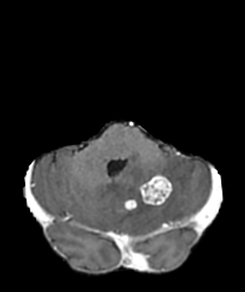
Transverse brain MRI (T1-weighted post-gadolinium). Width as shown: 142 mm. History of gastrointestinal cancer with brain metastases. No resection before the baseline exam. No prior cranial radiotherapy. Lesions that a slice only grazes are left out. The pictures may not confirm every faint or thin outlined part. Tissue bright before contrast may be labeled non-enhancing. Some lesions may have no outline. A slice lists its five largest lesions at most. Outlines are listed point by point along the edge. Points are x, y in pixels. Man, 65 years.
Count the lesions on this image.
Two: 8 × 7 mm in the left medial cerebellum and 21 × 19 mm in the left posterior fossa.
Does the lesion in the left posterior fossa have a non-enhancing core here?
Yes, a non-enhancing core is outlined in it.